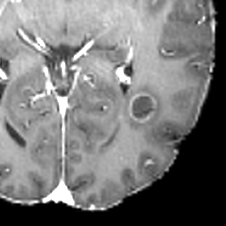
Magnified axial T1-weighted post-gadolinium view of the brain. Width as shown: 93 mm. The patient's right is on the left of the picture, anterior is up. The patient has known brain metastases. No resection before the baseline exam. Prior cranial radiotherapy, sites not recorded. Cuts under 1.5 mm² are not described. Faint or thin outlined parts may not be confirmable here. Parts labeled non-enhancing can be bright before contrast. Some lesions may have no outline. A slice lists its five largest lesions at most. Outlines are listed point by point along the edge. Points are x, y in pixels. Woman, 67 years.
- There is a faint lesion in the left cerebral hemisphere, measuring 15 × 13 mm. In the picture: outline (138, 91) (148, 91) (157, 100) (157, 113) (145, 124) (132, 123) (127, 115) (127, 103).